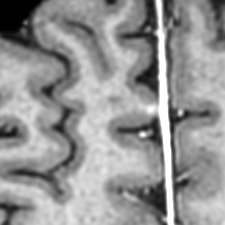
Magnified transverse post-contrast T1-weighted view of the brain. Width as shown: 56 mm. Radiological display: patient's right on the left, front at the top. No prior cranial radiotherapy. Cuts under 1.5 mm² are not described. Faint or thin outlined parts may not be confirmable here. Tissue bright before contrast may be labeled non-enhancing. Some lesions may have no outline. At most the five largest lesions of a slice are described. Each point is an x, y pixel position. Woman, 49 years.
- A metastasis, 3 mm, lies in the paramedian frontal region. In the picture: (149, 109).